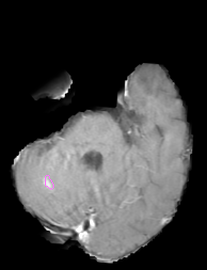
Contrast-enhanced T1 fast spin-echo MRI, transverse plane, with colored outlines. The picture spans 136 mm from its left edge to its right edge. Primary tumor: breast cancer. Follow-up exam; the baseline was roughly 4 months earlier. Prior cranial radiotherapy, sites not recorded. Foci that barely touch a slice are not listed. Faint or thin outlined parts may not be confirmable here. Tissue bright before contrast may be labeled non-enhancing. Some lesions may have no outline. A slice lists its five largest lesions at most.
Magenta: tumor.
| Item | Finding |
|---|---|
| Lesion 1 | metastatic lesion in the right cerebellar hemisphere, 9 × 4 mm |